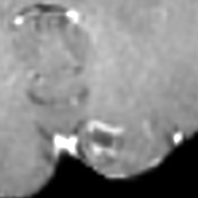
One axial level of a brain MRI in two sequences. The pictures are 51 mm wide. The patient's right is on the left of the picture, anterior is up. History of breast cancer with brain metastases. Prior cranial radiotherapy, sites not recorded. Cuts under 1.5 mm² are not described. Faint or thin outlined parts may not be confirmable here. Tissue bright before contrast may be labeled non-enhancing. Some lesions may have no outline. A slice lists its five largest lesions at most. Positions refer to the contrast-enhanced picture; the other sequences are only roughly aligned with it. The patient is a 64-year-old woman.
Post-contrast T1-weighted image.
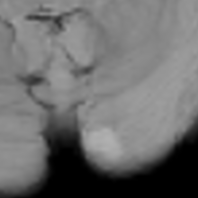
T2 FLAIR image.
An enhancing metastasis in the left cerebellar hemisphere measures 12 × 11 mm. It is ring-enhancing.